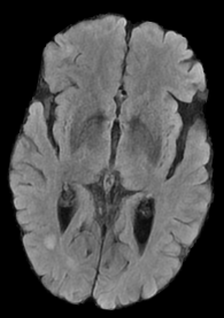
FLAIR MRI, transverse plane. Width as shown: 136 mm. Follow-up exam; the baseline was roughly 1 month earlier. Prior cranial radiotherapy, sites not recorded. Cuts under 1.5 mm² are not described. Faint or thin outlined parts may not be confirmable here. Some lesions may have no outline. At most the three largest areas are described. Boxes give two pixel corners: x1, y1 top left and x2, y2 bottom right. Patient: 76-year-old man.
Edema of 9 × 7 mm is seen at this level, with no outlined lesion in it. Extent of the bright signal: box x1=45 y1=235 x2=55 y2=248.